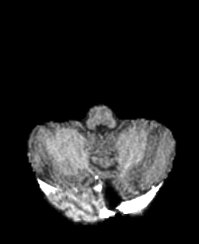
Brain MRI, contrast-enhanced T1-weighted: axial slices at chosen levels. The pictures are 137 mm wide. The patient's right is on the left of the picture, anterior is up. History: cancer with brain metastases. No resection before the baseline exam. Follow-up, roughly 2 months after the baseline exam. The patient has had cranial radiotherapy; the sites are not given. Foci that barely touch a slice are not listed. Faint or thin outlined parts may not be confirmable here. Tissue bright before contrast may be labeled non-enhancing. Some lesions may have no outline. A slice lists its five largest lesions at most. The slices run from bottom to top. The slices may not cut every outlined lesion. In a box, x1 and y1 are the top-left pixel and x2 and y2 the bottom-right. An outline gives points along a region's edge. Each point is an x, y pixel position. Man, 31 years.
Slice 1: No metastasis recorded here.
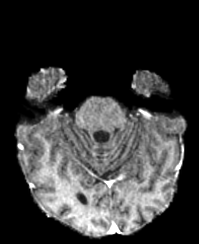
Slice 2: No metastasis recorded here.
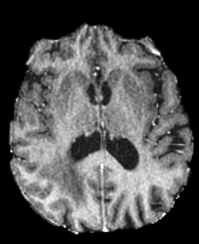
Slice 3: No metastasis recorded here.
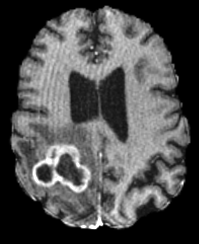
Slice 4: Ring-enhancing metastasis in the right frontoparietal region, 41 × 33 mm, outline 64,143 79,150 81,163 91,171 91,180 82,193 74,193 59,183 51,187 39,186 32,178 34,165 45,157 47,149.
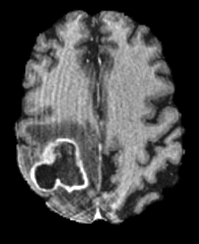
Slice 5: Ring-enhancing metastasis in the right frontoparietal region, 43 × 40 mm, outline 57,139 73,139 78,144 89,183 85,190 68,193 58,188 52,193 43,193 33,185 31,167 40,159 44,147.
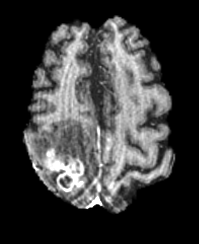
Slice 6: Centrally non-enhancing metastasis in the right frontoparietal region, 35 × 25 mm, outline 50,148 55,148 58,155 71,155 84,163 82,177 84,184 81,188 75,189 71,193 64,193 58,188 58,175 54,171 49,171 45,166 47,151.
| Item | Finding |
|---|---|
| Metastasis | single, 43 × 40 mm in the right frontoparietal region, 27 mL |